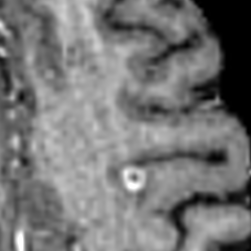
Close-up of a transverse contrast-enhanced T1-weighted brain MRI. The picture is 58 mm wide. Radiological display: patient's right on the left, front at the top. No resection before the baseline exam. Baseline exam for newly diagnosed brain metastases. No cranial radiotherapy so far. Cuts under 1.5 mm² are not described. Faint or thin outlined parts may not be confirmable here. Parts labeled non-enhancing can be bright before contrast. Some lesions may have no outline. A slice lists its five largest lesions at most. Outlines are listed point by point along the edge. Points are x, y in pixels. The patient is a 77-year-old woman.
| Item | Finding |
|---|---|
| Lesion 1 | enhancing metastasis in the left frontal lobe, 7 × 6 mm; outline 125,167 138,167 146,172 145,188 130,192 124,187 118,172 |